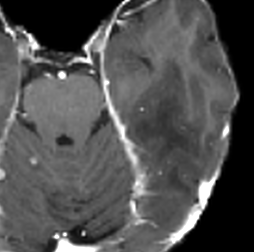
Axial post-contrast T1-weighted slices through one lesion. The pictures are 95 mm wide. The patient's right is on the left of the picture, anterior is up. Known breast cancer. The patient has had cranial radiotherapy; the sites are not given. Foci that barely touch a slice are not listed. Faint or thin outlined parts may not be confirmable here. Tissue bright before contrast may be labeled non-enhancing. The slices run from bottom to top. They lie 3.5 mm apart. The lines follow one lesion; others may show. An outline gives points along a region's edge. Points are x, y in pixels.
Slice 1: the lesion has no outline here.
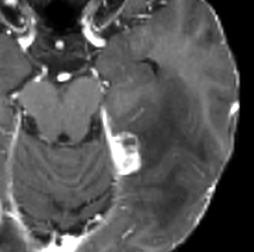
Slice 2: 17 × 15 mm, outline (119, 132) (135, 133) (141, 140) (143, 167) (131, 175) (118, 175) (111, 163) (111, 140).
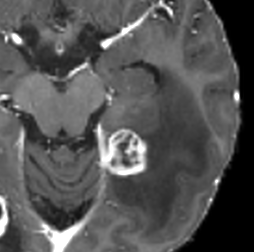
Slice 3: 20 × 18 mm, with a non-enhancing core, outline (117, 130) (132, 130) (149, 146) (146, 173) (118, 177) (104, 167) (109, 139).
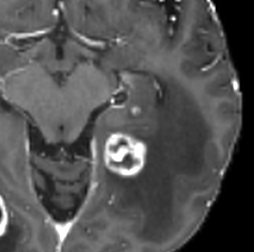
Slice 4: 18 × 17 mm, with a non-enhancing core, outline (113, 131) (128, 131) (148, 146) (140, 173) (124, 178) (105, 169) (103, 143).
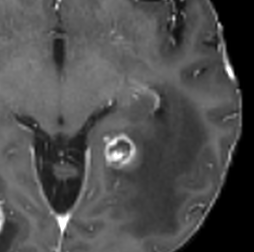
Slice 5: 14 × 14 mm, with a non-enhancing core, outline (119, 133) (130, 134) (136, 145) (136, 156) (124, 167) (112, 167) (106, 161) (104, 137) (106, 134) (115, 137).
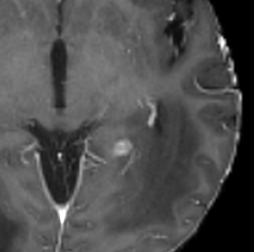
Slice 6: 9 × 8 mm, outline (124, 137) (130, 140) (132, 150) (127, 156) (114, 158) (111, 155) (111, 146).
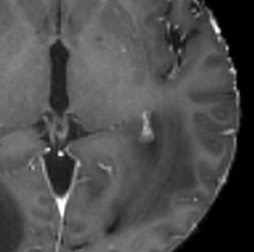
Slice 7: the lesion has no outline here.
The images show an enhancing lesion near the tentorium on the left. Overall size: 20 × 18 mm axially, 18 mm craniocaudally; volume 2.7 mL. About 23% of the lesion does not enhance.